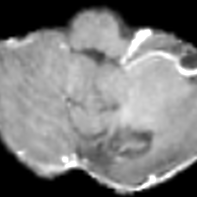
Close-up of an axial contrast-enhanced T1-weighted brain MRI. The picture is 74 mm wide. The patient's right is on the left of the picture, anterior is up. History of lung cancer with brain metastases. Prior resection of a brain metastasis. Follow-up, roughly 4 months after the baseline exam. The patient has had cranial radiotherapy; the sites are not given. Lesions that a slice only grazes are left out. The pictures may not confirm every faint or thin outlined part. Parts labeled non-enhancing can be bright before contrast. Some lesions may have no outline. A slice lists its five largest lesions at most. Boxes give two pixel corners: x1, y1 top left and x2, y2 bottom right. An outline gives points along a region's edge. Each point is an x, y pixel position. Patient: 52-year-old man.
A resection cavity of 16 × 7 mm lies in the left cerebellar hemisphere. Position: parts at outline 112,140 113,144 122,151 126,148 147,148 148,153 144,157 120,159 114,156 112,149 107,145 and outline 149,129 152,131 151,146 133,138 137,130 141,133 146,133. Enhancing tissue at the cavity margin in the left cerebellar hemisphere measures 9 × 4 mm in two parts. It barely stands out from the surrounding brain here. Position: parts at outline 115,157 119,157 122,161 115,161 and outline 128,140 131,142 131,146 124,152 121,152 120,151 120,147 122,146 124,142. Enhancement along the surgical cavity in the left cerebellar hemisphere measures 3 mm. It barely stands out from the surrounding brain here. Location in the picture: box x1=138 y1=142 x2=144 y2=148.